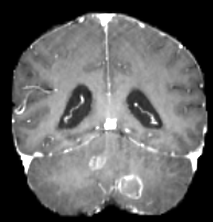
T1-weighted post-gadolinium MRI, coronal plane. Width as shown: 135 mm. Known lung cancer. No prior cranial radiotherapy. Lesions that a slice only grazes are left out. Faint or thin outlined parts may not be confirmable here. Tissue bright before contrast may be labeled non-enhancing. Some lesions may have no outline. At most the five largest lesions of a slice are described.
Postoperative cavity in the left cerebellar hemisphere, 13 × 10 mm. A metastatic lesion, 14 × 11 mm, lies in the right cerebellar hemisphere. In the left cerebellar hemisphere there is enhancement along the surgical cavity, 19 mm long and up to 5 mm thick.